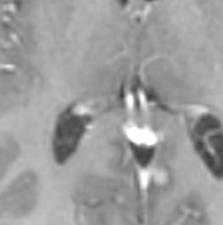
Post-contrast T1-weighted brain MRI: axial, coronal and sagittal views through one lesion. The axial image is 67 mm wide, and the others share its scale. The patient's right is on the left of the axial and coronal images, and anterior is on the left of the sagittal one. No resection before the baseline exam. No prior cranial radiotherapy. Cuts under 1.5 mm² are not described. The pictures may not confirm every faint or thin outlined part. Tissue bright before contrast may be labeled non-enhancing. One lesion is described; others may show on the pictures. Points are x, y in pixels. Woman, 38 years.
Axial: 7 × 5 mm, (159, 177).
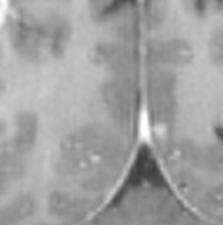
Coronal: 7 × 6 mm, faint, (160, 130).
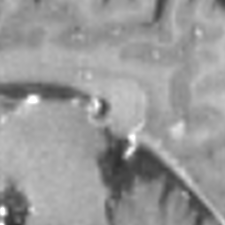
Sagittal: 7 × 5 mm, (177, 130).
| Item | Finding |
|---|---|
| Lesion | enhancing metastasis near the midline |
| Size | 7 × 5 mm axial, 7 mm high, 0.09 mL |